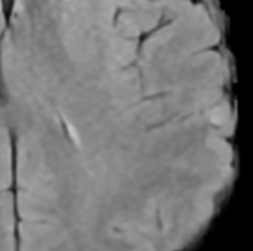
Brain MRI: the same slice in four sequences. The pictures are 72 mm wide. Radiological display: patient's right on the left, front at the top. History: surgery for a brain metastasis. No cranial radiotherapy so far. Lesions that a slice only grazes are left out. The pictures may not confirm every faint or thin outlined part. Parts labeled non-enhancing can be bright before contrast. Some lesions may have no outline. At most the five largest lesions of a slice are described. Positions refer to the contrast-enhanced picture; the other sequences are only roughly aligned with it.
T2 FLAIR image.
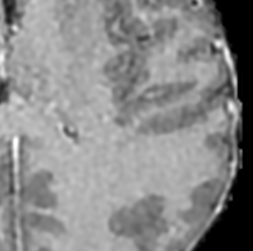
Post-contrast T1-weighted image.
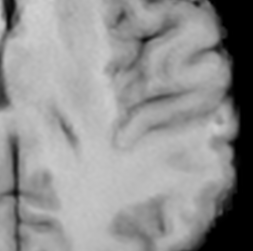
Pre-contrast T1-weighted image.
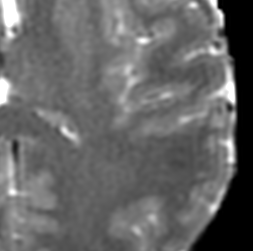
T2-weighted image.
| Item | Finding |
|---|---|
| Lesion 1 | lesion in the left parietal lobe, 7 × 4 mm, with a part labeled non-enhancing |